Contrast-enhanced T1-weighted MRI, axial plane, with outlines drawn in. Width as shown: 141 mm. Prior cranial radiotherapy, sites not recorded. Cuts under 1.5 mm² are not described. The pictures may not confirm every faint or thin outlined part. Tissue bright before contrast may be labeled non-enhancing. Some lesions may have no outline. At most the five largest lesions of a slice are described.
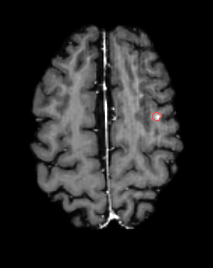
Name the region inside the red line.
An enhancing nodule in the left frontal lobe measures 6 × 5 mm.